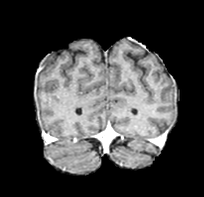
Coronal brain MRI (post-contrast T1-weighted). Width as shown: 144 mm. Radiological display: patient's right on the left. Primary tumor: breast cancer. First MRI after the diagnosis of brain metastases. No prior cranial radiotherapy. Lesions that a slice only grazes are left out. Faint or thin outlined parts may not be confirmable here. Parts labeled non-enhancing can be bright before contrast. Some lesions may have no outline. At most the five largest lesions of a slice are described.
This slice shows two metastases. There is a sheet-like enhancing lesion over the right cerebral hemisphere, measuring 54 mm long and up to 3 mm thick. There is a sheet-like enhancing lesion over the left cerebral hemisphere, measuring 39 mm from end to end in two parts.